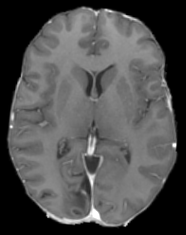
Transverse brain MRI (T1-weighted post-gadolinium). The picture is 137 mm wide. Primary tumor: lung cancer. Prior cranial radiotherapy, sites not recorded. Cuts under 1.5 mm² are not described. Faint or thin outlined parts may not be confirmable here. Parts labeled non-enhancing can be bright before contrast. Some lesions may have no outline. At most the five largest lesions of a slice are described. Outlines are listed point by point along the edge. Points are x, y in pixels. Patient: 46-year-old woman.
{"cavity": "in the paramedian parieto-occipital region, 15 × 8 mm; outline (84, 177) (89, 177) (89, 181) (91, 183) (91, 192) (92, 195) (90, 197) (82, 190) (82, 180)"}